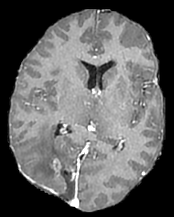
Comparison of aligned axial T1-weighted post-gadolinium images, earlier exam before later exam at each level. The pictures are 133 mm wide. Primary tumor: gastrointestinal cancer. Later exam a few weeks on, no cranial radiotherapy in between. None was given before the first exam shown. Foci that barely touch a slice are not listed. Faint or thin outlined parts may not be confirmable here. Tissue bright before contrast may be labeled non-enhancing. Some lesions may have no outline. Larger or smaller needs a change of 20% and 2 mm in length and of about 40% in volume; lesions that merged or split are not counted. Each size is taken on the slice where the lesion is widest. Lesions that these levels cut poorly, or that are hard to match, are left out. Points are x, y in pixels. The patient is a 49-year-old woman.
Level 1, earlier: enhancement along the surgical cavity in the right parieto-occipital region, 6 mm, (70, 167).
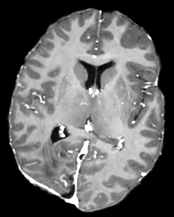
Level 1, later: the enhancement along the surgical cavity in the right parieto-occipital region is no longer outlined (previously 6 mm).
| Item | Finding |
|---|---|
| Changes | one no longer outlined |